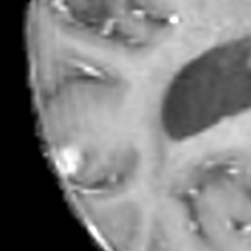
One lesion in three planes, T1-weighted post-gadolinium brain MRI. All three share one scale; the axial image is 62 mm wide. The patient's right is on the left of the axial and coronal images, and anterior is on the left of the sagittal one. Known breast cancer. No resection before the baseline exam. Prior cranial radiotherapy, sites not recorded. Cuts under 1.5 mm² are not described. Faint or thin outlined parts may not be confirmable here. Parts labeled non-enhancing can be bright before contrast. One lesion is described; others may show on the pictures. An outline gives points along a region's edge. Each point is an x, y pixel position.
Axial: 8 × 7 mm, outline (70, 144) (79, 146) (79, 153) (85, 162) (75, 173) (60, 173) (56, 169) (56, 154).
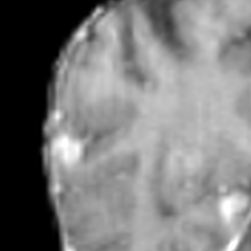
Coronal: 11 × 9 mm, outline (60, 130) (69, 130) (71, 136) (85, 147) (75, 173) (69, 173) (50, 154) (50, 141).
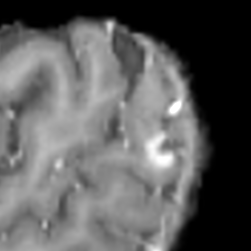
Sagittal: 11 × 8 mm, outline (154, 130) (164, 131) (162, 147) (173, 151) (173, 166) (163, 173) (154, 173) (152, 166) (144, 162) (144, 147).
There is an enhancing nodule in the right temporoparietal region. Overall size: 8 × 7 mm axially, 10 mm craniocaudally; volume 0.23 mL.